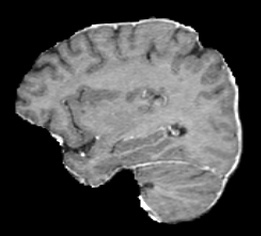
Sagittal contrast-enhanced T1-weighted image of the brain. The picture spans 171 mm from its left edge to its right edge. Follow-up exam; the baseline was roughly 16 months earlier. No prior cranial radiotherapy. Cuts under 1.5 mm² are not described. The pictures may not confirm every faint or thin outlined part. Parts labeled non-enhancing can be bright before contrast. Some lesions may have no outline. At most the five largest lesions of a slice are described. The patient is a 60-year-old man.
This slice shows two metastases. There is a sheet-like enhancing lesion over the left frontoparietal region, measuring 72 mm long and up to 4 mm thick. There is a thin, surface-based enhancing metastasis on both sides of the midline, measuring 96 mm from end to end in two parts.